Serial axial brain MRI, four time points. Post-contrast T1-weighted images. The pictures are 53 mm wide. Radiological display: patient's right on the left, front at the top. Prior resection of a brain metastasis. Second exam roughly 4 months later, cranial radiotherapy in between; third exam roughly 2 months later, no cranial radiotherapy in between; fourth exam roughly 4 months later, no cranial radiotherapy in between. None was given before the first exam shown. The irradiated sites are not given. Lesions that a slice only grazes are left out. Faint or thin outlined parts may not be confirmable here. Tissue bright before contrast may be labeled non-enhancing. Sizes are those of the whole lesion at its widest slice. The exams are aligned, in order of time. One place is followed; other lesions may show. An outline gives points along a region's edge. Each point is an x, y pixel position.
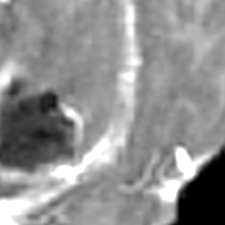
First exam: 9 × 4 mm, 0.07 mL, outline 63,105 73,107 83,117 83,135 74,133 74,120 62,112.
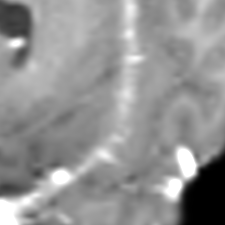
Second exam: no lesion outlined at this place.
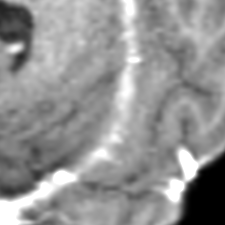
Third exam: no lesion outlined at this place.
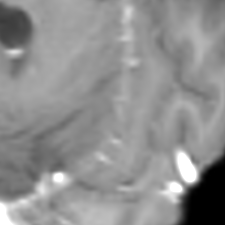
Fourth exam: no lesion outlined at this place.
Enhancement along the surgical cavity in the left cerebellar hemisphere is followed. On the second exam, it is not outlined any more (9 mm before). On the third exam, it still has no outline. On the fourth exam, it still has no outline.